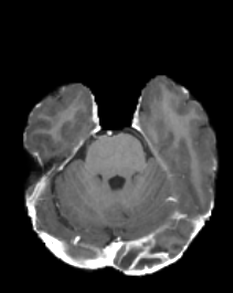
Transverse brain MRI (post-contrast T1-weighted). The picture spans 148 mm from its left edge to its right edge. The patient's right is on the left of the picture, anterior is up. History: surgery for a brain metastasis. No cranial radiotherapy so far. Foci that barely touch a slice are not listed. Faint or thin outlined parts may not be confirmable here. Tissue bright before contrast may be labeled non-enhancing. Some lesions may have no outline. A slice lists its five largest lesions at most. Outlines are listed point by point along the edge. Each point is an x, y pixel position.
There is a surgical cavity near the tentorium on the left, 27 × 17 mm on this slice. Position: outline 130,244 141,244 144,251 149,251 153,247 163,255 162,263 155,265 153,262 149,268 144,269 125,269 121,258. There is enhancing tissue at the cavity margin near the tentorium on the left, measuring 22 mm long and up to 4 mm thick. In the picture: outline 136,239 148,239 148,242 144,245 145,247 150,246 152,241 155,242 155,246 148,252 142,251 143,249 141,248 140,244 131,244 127,247 121,246 122,243 127,243 130,240. Enhancing tissue at the cavity margin near the tentorium on the left measures 7 × 4 mm. Position: outline 161,251 166,252 167,254 169,254 169,258 163,258 163,256 161,254 159,254.